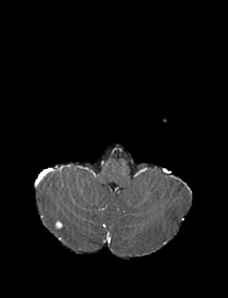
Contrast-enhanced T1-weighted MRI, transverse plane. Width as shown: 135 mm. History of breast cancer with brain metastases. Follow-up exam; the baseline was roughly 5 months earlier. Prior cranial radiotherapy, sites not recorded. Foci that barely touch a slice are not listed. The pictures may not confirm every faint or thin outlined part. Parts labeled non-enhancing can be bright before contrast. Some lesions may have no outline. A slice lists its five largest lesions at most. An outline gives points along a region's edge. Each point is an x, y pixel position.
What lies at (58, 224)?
An enhancing nodule in the right cerebellar hemisphere measures 6 × 6 mm.
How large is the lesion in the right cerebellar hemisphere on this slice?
About 6 × 6 mm.
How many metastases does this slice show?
One: 6 × 6 mm in the right cerebellar hemisphere.